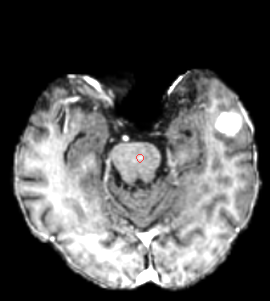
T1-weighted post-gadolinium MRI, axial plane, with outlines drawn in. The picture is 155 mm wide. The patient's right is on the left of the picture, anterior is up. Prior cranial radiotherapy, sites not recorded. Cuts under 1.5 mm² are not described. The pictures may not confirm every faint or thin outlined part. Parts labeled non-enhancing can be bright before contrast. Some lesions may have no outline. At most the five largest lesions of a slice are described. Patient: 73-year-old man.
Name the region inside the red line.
There is a faint lesion in the brainstem, measuring 4 mm.